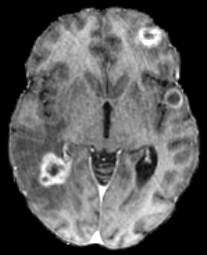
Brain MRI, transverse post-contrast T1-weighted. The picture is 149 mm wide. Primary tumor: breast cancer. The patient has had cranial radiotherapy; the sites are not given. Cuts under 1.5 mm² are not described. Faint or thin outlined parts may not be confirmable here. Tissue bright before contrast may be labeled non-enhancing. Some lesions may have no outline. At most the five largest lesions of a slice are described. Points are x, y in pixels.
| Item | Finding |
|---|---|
| Lesions on this slice | 3 |
| Lesion 1 | enhancing mass in the right temporoparietal region, 26 × 25 mm, partly non-enhancing; (53, 170) |
| Lesion 2 | metastasis in the left frontal lobe, 20 × 18 mm, non-enhancing center; (150, 36) |
| Lesion 3 | enhancing metastasis in the left frontotemporal region, 16 × 14 mm, rim-enhancing; (174, 99) |